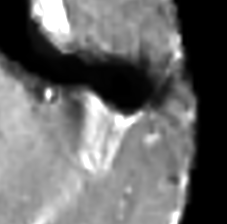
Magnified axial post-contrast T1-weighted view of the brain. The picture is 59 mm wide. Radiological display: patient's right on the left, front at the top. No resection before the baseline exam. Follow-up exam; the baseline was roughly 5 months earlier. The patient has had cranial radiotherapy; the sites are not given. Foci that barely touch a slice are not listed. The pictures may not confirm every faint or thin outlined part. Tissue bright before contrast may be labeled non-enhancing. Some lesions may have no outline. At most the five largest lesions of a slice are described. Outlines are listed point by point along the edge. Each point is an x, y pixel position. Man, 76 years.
{"lesion 1": "enhancing lesion in the left temporal lobe, 6 × 4 mm; outline 157,131 161,132 161,138 156,144 142,144 143,134 152,134"}